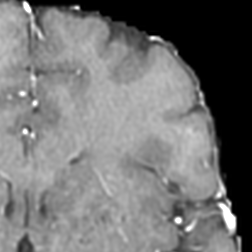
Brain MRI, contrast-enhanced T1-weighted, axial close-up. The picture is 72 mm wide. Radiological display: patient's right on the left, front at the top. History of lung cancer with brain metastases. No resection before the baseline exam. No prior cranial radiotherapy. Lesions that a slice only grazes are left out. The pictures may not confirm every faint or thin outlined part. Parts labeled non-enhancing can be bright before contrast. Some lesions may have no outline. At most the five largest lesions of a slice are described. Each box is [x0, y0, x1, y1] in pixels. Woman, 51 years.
{"lesion 1": "enhancement along the surgical cavity in the left frontal lobe, 4 mm, faint; box [187, 129, 199, 136]"}